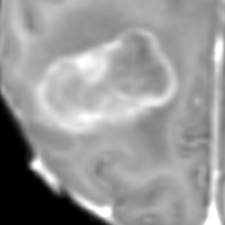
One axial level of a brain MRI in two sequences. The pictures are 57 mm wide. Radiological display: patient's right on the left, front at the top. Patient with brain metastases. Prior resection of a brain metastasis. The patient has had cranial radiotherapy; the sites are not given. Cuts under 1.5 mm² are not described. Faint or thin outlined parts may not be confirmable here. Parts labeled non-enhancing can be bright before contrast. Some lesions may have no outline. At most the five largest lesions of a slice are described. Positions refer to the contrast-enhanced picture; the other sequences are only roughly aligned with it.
T1-weighted post-gadolinium image.
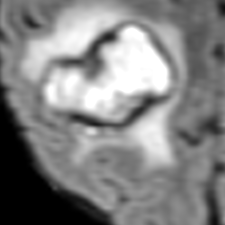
FLAIR image.
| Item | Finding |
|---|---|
| Lesion 1 | metastatic lesion in the right frontoparietal region, 37 × 27 mm, with a part labeled non-enhancing, edema 49 × 43 mm |